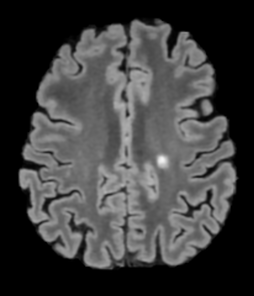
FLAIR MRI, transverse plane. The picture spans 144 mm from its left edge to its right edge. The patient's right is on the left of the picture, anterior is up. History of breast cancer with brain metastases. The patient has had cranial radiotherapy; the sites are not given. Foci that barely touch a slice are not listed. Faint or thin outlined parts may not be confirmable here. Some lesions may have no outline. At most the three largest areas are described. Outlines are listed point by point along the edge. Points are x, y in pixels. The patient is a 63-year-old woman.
Findings: Edema of 9 × 7 mm is seen at this level, with no outlined lesion in it. Extent of the bright signal: outline (160, 154) (164, 154) (169, 158) (169, 166) (166, 169) (162, 169) (157, 164) (157, 156).